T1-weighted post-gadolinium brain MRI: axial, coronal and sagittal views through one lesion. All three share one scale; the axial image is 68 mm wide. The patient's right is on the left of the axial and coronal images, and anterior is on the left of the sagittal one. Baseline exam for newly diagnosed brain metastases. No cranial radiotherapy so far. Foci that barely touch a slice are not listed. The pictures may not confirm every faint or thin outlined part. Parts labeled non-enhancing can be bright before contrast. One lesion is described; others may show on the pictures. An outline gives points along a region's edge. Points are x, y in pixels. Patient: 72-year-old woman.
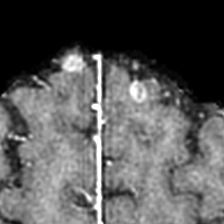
Axial: 8 × 7 mm, outline (132, 79) (146, 80) (147, 103) (132, 103) (127, 94).
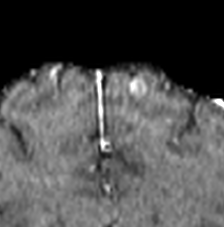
Coronal: 7 × 6 mm, outline (135, 75) (145, 77) (147, 91) (144, 96) (132, 96) (129, 92) (129, 82).
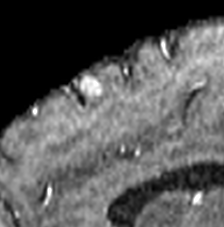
Sagittal: 8 × 7 mm, outline (84, 75) (94, 75) (103, 83) (103, 96) (85, 96) (80, 91) (80, 81).
The images show a metastasis in the left frontal lobe. Overall size: 8 × 7 mm axially, 7 mm craniocaudally; volume 0.15 mL.